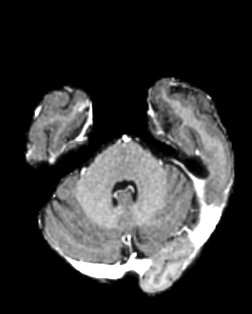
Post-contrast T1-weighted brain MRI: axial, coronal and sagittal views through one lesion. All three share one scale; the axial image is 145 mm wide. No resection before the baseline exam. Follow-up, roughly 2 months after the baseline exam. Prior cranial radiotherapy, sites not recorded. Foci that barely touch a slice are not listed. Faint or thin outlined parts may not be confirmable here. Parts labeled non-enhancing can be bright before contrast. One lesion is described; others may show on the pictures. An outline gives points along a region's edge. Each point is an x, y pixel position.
Axial: 9 × 4 mm, outline 88,99 89,104 85,107 81,112 79,111 79,108 86,102 86,100.
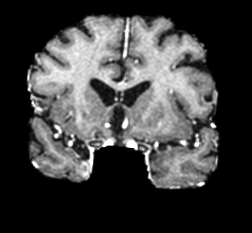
Coronal: 5 × 3 mm, outline 85,171 88,171 89,172 89,175 86,177 81,177 81,175 85,172.
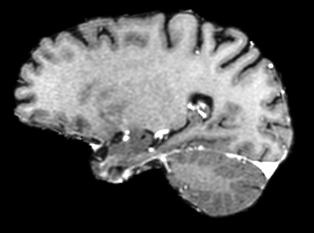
Sagittal: 5 × 4 mm, outline 103,171 108,172 108,177 101,177 100,176.
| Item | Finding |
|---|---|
| Lesion | enhancing lesion in the right temporal region |
| Size | 9 × 4 mm axial, 4 mm high, 0.04 mL |